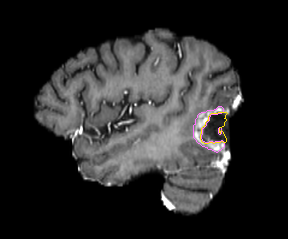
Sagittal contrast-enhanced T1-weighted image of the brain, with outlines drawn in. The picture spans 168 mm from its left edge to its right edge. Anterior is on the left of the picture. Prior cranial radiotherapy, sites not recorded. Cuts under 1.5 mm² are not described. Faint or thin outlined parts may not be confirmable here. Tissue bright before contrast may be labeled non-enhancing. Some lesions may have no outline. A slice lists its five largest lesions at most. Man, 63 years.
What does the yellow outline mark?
A resection cavity of 22 × 17 mm lies in the right cerebral hemisphere.
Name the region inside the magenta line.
In the right cerebral hemisphere there is enhancement along the surgical cavity, 26 × 18 mm in two parts.